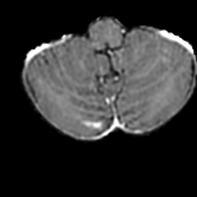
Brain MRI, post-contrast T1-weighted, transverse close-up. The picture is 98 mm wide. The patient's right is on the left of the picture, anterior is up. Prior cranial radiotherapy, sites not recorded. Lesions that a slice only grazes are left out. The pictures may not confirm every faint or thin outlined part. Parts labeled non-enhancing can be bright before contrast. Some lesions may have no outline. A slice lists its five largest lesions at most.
An enhancing lesion in the right cerebellar hemisphere measures 9 × 5 mm.